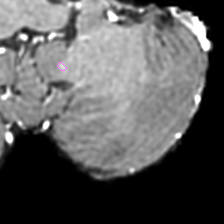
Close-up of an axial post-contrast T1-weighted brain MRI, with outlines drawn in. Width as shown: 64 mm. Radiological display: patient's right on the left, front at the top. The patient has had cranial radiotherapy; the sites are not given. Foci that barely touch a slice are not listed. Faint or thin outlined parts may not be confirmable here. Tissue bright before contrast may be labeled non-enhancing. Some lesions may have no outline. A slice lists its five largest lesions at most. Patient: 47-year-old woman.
Magenta: tumor.
- An enhancing lesion, 2 mm, lies in the left medial cerebellum.